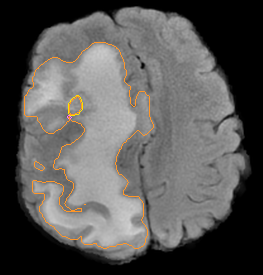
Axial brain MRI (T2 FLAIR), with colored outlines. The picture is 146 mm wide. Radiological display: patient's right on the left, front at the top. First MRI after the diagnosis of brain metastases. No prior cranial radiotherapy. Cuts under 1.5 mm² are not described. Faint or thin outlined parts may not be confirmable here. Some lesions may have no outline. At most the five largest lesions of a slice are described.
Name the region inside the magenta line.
Outlined tumor tissue in the right frontal lobe measures 2 mm.
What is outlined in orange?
FLAIR-bright signal (edema or treatment change), covering 48.6 cm² of this slice.
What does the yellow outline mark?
A resection cavity of 12 × 8 mm lies in the right frontal lobe.